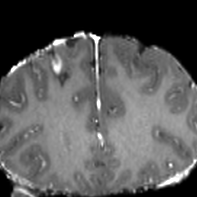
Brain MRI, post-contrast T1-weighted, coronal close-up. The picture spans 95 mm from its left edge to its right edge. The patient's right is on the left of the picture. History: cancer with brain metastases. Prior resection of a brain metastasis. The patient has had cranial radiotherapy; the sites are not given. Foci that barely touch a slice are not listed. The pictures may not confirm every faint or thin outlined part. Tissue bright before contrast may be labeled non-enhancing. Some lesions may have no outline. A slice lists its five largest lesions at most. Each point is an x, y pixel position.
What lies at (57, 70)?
There is enhancing tissue at the cavity margin in the right frontal lobe, measuring 10 × 8 mm in two parts.